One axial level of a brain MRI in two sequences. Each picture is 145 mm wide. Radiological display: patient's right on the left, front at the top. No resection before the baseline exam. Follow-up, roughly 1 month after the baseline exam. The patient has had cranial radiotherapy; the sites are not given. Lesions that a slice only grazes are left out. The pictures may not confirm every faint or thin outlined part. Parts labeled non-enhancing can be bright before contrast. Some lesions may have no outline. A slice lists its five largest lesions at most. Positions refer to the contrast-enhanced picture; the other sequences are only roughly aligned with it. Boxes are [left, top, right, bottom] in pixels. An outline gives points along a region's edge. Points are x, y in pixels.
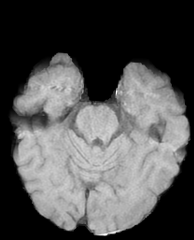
Pre-contrast T1-weighted image.
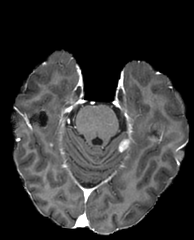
Contrast-enhanced T1-weighted image.
Two lesions are outlined on this slice. In the right temporal lobe there is a metastasis, 2 mm. Location in the picture: box [50, 144, 52, 147]. A metastatic lesion near the tentorium on the left measures 12 × 8 mm. Location in the picture: outline 123,139 130,140 130,147 120,154 118,147.